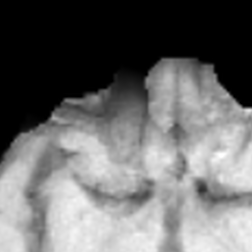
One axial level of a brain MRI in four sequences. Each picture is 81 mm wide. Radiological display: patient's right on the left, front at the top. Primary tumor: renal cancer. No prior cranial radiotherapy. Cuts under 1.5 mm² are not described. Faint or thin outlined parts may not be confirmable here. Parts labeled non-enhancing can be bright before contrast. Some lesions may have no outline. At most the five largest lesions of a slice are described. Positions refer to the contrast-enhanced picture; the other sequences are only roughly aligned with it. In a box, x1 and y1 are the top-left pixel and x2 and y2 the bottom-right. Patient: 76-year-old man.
Pre-contrast T1-weighted image.
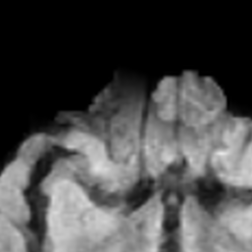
FLAIR image.
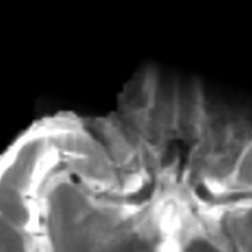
T2-weighted image.
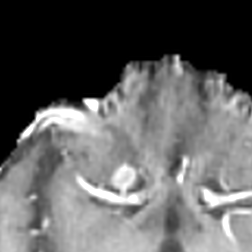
Post-contrast T1-weighted image.
{"lesion 1": "enhancing lesion in the right cerebral hemisphere, 11 × 8 mm, non-enhancing center, edema 7 × 6 mm beside it; box x1=111 y1=162 x2=135 y2=196"}